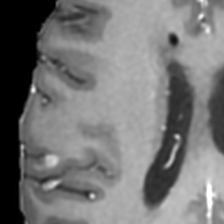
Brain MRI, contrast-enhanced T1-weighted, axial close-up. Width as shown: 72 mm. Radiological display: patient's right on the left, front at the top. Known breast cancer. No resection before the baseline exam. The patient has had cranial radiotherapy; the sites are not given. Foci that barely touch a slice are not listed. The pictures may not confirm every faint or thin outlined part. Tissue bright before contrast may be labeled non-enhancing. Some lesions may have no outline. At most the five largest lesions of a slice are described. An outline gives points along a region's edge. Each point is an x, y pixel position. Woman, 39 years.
An enhancing metastasis, 5 × 5 mm, lies in the right parietal lobe. Location in the picture: outline 48,153 55,153 60,158 58,166 54,169 45,166 45,156.